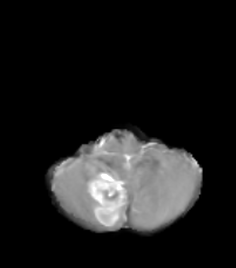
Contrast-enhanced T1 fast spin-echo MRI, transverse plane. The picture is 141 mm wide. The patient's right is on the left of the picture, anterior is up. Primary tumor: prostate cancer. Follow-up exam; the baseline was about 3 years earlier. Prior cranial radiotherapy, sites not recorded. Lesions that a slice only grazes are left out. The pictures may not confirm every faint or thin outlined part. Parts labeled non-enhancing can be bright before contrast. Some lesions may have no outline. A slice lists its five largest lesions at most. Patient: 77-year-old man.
- A centrally non-enhancing metastasis in the right cerebellar hemisphere measures 34 × 24 mm. It is ring-enhancing.